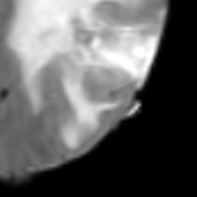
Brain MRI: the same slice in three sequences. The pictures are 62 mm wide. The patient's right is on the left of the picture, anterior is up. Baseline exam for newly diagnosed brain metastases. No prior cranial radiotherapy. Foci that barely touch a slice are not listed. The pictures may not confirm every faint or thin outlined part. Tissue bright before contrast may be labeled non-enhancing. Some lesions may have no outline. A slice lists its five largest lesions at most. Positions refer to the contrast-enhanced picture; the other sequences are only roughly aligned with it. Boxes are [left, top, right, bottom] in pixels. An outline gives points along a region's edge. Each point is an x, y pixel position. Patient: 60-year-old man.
FLAIR image.
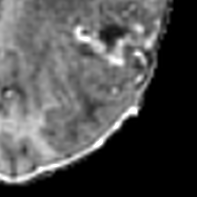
T1-weighted post-gadolinium image.
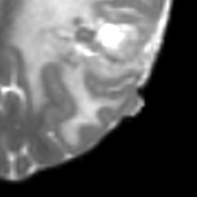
T2-weighted image.
A resection cavity of 23 × 10 mm lies in the left parietal lobe. T2/FLAIR-bright signal of 53 × 48 mm, edema or treatment change, borders it. Position: outline 101,24 122,24 146,33 145,48 149,55 145,55 143,49 130,48 126,60 124,41 121,38 117,38 113,48 109,49 104,42 98,45 88,33 80,32 81,26 92,26 95,30 98,30. Enhancing tissue at the cavity margin in the left parietal lobe measures 20 × 10 mm in two parts. The bright signal around the cavity reaches it. In the picture: parts at outline 76,24 83,25 80,28 81,32 90,33 99,44 106,42 108,48 111,48 115,39 121,37 124,40 124,68 119,69 115,64 109,64 84,42 78,42 75,39 and outline 97,25 100,26 100,29 98,31 93,30 93,27. Enhancing tissue at the cavity margin in the left temporoparietal region measures 4 mm. It lies within the bright signal around the cavity. In the picture: box [131, 24, 144, 33]. Enhancing tissue at the cavity margin, 8 × 5 mm in two parts, lies in the left temporoparietal region. The bright signal around the cavity reaches it. Position: parts at outline 136,48 147,55 146,63 134,58 and outline 147,40 151,40 151,48 149,49 145,48.